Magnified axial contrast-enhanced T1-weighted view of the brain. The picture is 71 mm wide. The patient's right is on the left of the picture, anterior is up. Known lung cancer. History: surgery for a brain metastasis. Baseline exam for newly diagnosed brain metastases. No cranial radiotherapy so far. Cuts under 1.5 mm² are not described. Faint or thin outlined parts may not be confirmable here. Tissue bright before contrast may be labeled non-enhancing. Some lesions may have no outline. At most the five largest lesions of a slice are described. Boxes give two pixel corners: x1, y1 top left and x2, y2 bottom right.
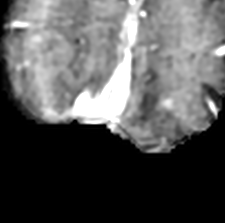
An enhancing nodule, 2 mm, lies in the left parietal lobe. Position: box x1=164 y1=99 x2=171 y2=106.